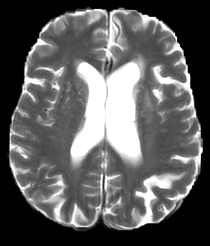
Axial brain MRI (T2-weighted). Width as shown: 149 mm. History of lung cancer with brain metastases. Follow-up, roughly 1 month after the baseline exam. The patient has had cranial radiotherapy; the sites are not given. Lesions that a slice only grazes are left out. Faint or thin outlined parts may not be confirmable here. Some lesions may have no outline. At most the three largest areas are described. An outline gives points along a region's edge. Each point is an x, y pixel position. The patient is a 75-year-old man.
- Edema of 12 × 6 mm is seen at this level, with no outlined lesion in it. Extent of the bright signal: outline 147,91 150,91 152,100 154,103 152,107 146,104 145,94.